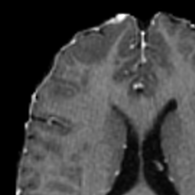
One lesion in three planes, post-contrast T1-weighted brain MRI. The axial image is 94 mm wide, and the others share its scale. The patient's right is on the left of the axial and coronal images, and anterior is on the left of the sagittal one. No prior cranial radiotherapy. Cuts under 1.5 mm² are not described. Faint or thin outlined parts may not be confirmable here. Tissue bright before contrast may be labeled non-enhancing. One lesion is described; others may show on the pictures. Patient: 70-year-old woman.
Axial: 15 mm long and up to 4 mm thick.
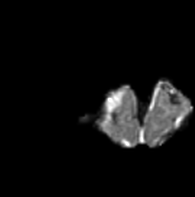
Coronal: 16 × 7 mm.
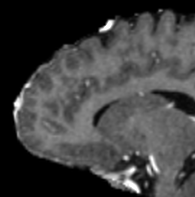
Sagittal: 15 mm long and up to 3 mm thick.
- The images show a sheet-like enhancing lesion over the right frontal region.
- It extends over 15 mm in the axial plane and 14 mm in height; volume 0.29 mL.